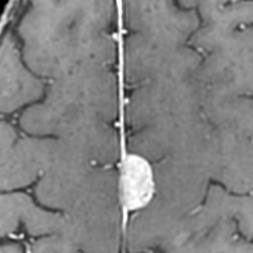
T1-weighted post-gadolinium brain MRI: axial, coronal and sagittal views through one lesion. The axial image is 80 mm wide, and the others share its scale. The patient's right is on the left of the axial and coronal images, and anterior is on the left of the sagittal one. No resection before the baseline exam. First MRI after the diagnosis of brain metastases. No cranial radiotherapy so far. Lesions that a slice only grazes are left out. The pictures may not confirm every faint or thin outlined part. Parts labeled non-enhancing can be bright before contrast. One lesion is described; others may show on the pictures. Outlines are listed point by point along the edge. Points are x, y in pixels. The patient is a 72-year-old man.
Axial: 18 × 12 mm, outline (124, 153) (140, 153) (156, 173) (151, 204) (136, 211) (127, 211) (118, 196).
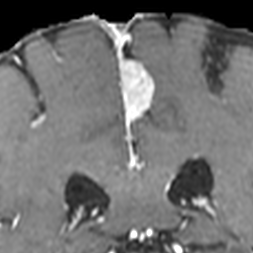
Coronal: 20 × 11 mm, outline (124, 59) (144, 63) (155, 80) (154, 101) (134, 121) (125, 114) (119, 85) (119, 64).
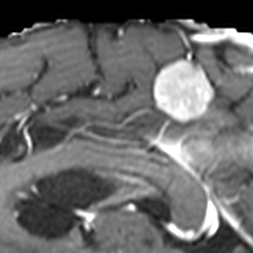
Sagittal: 20 × 18 mm, outline (176, 61) (201, 64) (215, 89) (207, 110) (189, 121) (175, 119) (154, 98) (154, 78).
{"lesion": "metastasis in the left frontoparietal region", "size": "18 × 12 mm axial, 20 mm high, 2.0 mL"}